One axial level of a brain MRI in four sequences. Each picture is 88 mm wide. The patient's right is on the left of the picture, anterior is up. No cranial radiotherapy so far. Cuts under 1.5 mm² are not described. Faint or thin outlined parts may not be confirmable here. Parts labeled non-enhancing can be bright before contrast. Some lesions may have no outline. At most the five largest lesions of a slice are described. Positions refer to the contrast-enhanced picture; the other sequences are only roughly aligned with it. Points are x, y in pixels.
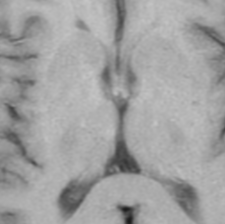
Unenhanced T1-weighted image.
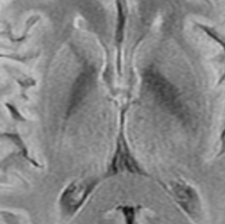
T2 FLAIR image.
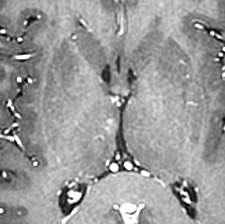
T1-weighted post-gadolinium image.
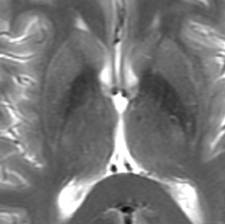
T2-weighted image.
Findings: There is an enhancing lesion near the midline, measuring 7 × 5 mm. There is no edema around it at this level. Position: (110, 121).
Impression: Enhancing nodule near the midline.